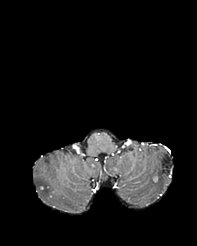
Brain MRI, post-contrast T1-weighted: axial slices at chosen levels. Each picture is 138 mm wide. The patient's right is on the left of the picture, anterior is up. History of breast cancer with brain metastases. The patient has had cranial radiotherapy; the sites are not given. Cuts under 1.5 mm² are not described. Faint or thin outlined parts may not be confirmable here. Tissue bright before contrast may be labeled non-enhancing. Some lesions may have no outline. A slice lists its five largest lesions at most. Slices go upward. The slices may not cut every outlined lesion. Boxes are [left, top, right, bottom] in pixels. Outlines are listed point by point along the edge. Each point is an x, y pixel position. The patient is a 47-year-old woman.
Slice 1: Enhancing metastasis in the right cerebellar hemisphere, 12 × 7 mm in four parts, largest parts at box [40, 186, 45, 191] and box [47, 186, 50, 188] and box [50, 195, 52, 198]; poorly enhancing lesion in the right cerebellar hemisphere, 2 mm, box [62, 197, 65, 199]; poorly enhancing lesion in the right medial cerebellum, 4 mm, box [91, 163, 95, 168]; enhancing lesion in the left medial cerebellum, 3 mm, box [114, 168, 117, 171]; enhancing lesion in the left cerebellar hemisphere, 5 × 5 mm, outline 153,176 158,176 159,181 157,183 152,181.
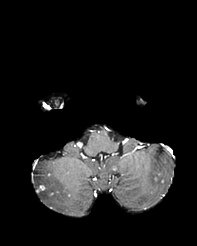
Slice 2: Metastatic lesion in the right cerebellar hemisphere, 16 × 7 mm in three parts, parts at outline 40,185 44,185 46,187 46,190 45,191 41,191 40,193 37,193 36,190 40,186 and outline 53,192 54,195 49,196 50,193 and outline 56,191 59,191 59,193 56,193; metastatic lesion in the right cerebellar hemisphere, 3 mm, box [47, 173, 50, 176]; metastasis in the left medial cerebellum, 4 mm, box [112, 166, 117, 171]; enhancing metastasis in the left cerebellar hemisphere, 6 × 3 mm in two parts, parts at box [154, 177, 158, 181] and box [158, 173, 160, 176]; enhancing metastasis in the left cerebellar hemisphere, 3 mm, box [161, 180, 165, 183] (six outlined lesions in all).
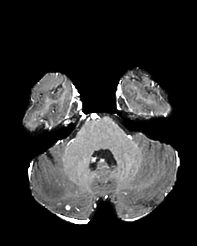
Slice 3: Enhancing lesion in the right cerebellar hemisphere, 3 mm, box [57, 203, 61, 205]; metastasis in the right cerebellar hemisphere, 5 × 4 mm, outline 67,204 71,207 70,211 65,209; enhancing lesion in the cerebellum near the midline, 2 mm, box [105, 181, 107, 183]; enhancing metastasis in the left cerebellar hemisphere, 3 mm, box [125, 214, 128, 218].
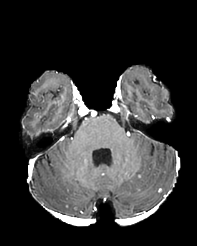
Slice 4: Enhancing lesion in the right cerebellar hemisphere, 3 mm, box [65, 205, 69, 208]; lesion in the right cerebellar hemisphere, 4 mm, box [73, 206, 77, 211]; metastasis in the cerebellum near the midline, 3 mm, box [101, 173, 105, 176]; metastatic lesion in the left cerebellar hemisphere, 3 mm, box [138, 174, 141, 178]; metastasis in the left cerebellar hemisphere, 4 mm, box [157, 188, 162, 193] (six outlined lesions in all).
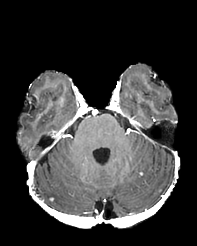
Slice 5: Metastasis near the tentorium on the right, 4 mm, box [49, 197, 55, 202]; lesion in the right cerebellar hemisphere, 3 mm, box [75, 206, 77, 210]; metastasis in the left cerebellar hemisphere, 4 mm, box [139, 171, 143, 176]; metastasis in the left cerebellar hemisphere, 2 mm, box [160, 189, 162, 191].
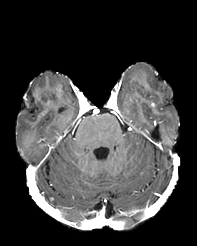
Slice 6: Enhancing lesion near the tentorium on the right, 4 mm, box [50, 197, 55, 201]; faint lesion in the left cerebellar hemisphere, 2 mm, box [140, 172, 143, 175]; enhancing metastasis in the left temporal lobe, 4 mm, box [151, 103, 155, 108].
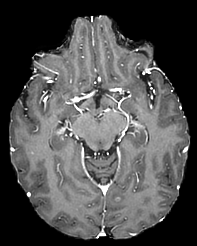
Slice 7: Enhancing metastasis in the right temporal lobe, 2 mm, box [31, 152, 34, 155]; faint lesion near the midline, 2 mm, box [101, 196, 103, 198]; faint lesion near the tentorium on the left, 4 mm, box [115, 196, 121, 202].
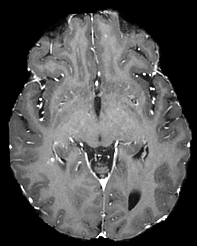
Slice 8: Enhancing nodule in the right temporo-occipital region, 2 mm, box [39, 198, 41, 200]; enhancing metastasis in the right cerebral hemisphere, 7 × 4 mm, outline 50,158 55,158 55,162 52,163 51,161 50,163 47,164 47,161 50,160; poorly enhancing lesion in the right temporo-occipital region, 2 mm, box [48, 184, 50, 186]; enhancing lesion in the left frontal lobe, 2 mm, box [105, 34, 107, 37].
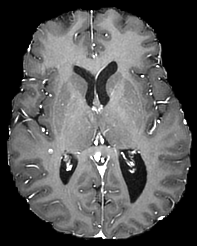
Slice 9: Enhancing metastasis in the right temporo-insular region, 4 mm, box [48, 148, 53, 153].
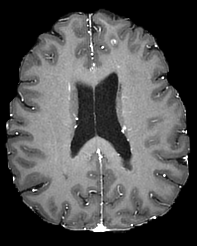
Slice 10: Enhancing metastasis in the left frontal lobe, 6 × 5 mm, outline 112,38 117,40 117,44 113,46 110,43; enhancing lesion in the left deep gray matter, 4 mm, box [122, 125, 126, 131].
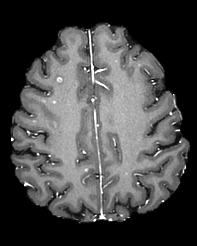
Slice 11: Faint lesion in the right frontal lobe, 4 mm, box [32, 119, 37, 123]; enhancing metastasis in the right frontal lobe, 4 mm, box [52, 101, 57, 104]; faint lesion in the right frontal lobe, 5 × 3 mm, outline 55,121 55,122 57,123 57,127 55,128 55,127 53,125 53,122; metastasis in the right frontal lobe, 5 × 5 mm, outline 57,77 63,78 62,83 58,83 56,81; enhancing lesion in the right parietal lobe, 4 mm, box [84, 168, 89, 173] (nine outlined lesions in all).
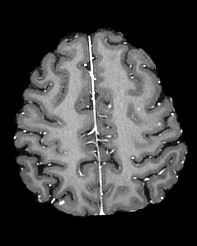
Slice 12: Enhancing lesion in the right parietal lobe, 5 mm, box [59, 200, 65, 206]; enhancing metastasis in the left frontal lobe, 2 mm, box [138, 108, 140, 110]; enhancing nodule in the left frontoparietal region, 3 mm, box [157, 122, 161, 126].
Outlined metastases on these slices: 41. The largest by volume lies in the right cerebellar hemisphere and measures 16 × 7 mm.